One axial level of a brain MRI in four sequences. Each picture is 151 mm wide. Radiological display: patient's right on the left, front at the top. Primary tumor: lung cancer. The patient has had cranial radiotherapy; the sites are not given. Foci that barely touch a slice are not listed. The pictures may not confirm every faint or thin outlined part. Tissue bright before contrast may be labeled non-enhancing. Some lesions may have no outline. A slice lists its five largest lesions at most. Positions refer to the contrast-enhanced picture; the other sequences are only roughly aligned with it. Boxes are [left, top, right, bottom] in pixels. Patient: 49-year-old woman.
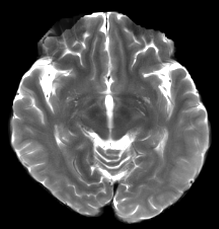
T2-weighted image.
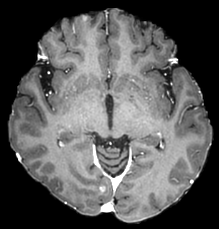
Post-contrast T1-weighted image.
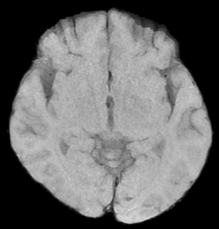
Pre-contrast T1-weighted image.
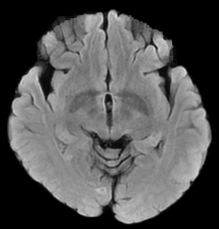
T2 FLAIR image.
{"lesions on this slice": 2, "lesion 1": "enhancing lesion in the right frontal lobe, 4 mm; box [83, 15, 87, 21]", "lesion 2": "metastasis near the tentorium on the right, 5 mm, edema 8 × 5 mm beside it; box [99, 186, 105, 192]"}